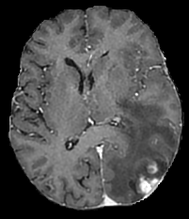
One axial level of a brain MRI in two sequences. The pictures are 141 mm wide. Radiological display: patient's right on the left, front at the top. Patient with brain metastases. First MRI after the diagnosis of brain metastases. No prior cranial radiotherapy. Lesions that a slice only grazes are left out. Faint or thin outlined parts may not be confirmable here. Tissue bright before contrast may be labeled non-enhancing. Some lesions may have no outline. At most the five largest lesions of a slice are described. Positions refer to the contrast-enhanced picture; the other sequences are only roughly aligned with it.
T1-weighted post-gadolinium image.
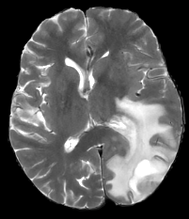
T2-weighted image.
Findings: There is an enhancing mass in the left parieto-occipital region, measuring 43 × 24 mm in four parts. Its center does not enhance. T2/FLAIR-bright signal around it, in keeping with edema, spans 80 × 53 mm.
Impression: Metastasis in the left parieto-occipital region.